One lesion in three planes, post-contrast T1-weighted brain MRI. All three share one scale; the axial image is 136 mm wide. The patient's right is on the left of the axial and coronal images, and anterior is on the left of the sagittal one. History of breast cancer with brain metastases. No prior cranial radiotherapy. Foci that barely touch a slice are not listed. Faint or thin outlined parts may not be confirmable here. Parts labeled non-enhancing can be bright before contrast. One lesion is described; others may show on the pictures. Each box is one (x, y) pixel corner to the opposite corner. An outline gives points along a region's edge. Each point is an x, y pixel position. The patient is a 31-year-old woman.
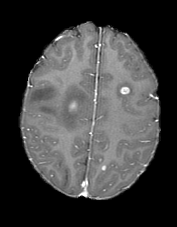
Axial: 5 mm, box (101, 165) to (106, 171).
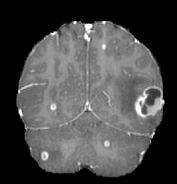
Coronal: 5 × 4 mm, outline 102,44 106,45 106,50 102,50 101,48.
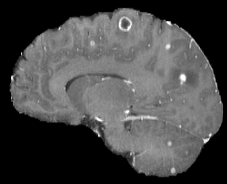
Sagittal: 5 × 5 mm, outline 166,44 171,45 169,50 165,49.
The images show an enhancing lesion in the left parietal lobe. It measures 5 mm in the axial plane and 5 mm in total height, with a volume of 0.05 mL.